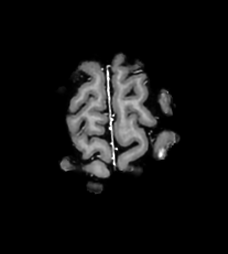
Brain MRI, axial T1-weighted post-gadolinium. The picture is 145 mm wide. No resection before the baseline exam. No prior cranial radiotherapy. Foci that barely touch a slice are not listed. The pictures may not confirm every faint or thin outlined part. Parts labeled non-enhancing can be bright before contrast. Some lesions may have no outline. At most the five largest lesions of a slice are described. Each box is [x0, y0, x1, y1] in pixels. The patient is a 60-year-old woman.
There is an enhancing metastasis at the surface of the left frontal region, measuring 8 × 4 mm. In the picture: box [158, 148, 165, 159].